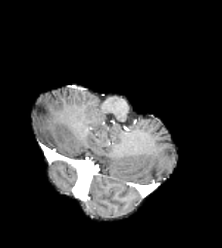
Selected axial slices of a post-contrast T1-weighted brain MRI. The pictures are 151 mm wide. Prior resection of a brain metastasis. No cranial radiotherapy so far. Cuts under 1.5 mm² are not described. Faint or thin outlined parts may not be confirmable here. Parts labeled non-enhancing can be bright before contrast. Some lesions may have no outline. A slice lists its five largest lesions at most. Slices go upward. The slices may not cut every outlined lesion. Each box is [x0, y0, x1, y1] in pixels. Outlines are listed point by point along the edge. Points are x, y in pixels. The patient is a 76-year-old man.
Slice 1: No lesion marked on this slice.
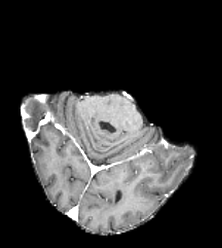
Slice 2: No lesion marked on this slice.
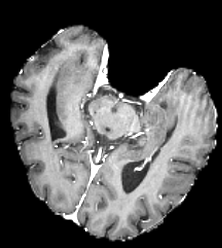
Slice 3: No metastasis is outlined at this level.
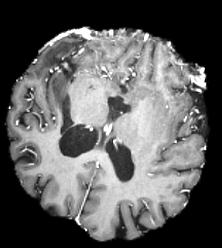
Slice 4: Enhancing tissue at the cavity margin in the right cerebral hemisphere, 8 × 4 mm, (65, 64); surgical cavity in the right cerebral hemisphere, 18 × 13 mm; (68, 75).
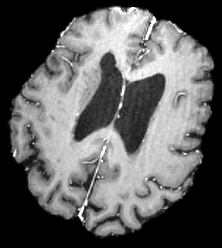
Slice 5: No lesion marked on this slice.
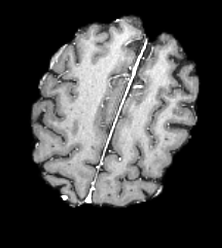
Slice 6: No metastasis recorded here.
Surgical cavity in the right cerebral hemisphere, 18 × 14 mm, with 0.10 mL of enhancing tissue at its margin.